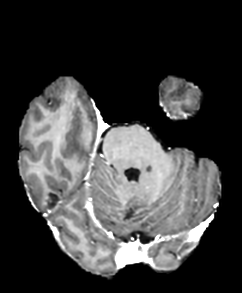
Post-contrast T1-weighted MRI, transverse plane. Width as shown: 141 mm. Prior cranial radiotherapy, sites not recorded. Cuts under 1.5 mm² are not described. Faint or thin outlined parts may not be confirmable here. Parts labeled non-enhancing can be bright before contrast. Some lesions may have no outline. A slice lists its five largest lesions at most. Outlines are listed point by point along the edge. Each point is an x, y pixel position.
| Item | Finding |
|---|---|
| Cavity | in the right temporal lobe, 10 × 8 mm; outline 50,193 56,194 59,197 59,202 53,209 48,210 47,204 52,201 51,198 48,194 |
| Lesion 1 | enhancing tissue at the cavity margin in the right temporal lobe, 11 mm long and up to 3 mm thick; outline 59,201 62,201 62,203 58,206 56,211 52,214 49,214 47,212 47,209 50,210 52,209 |